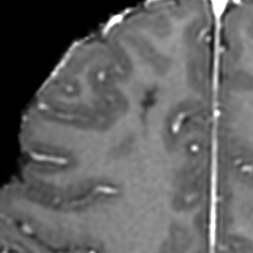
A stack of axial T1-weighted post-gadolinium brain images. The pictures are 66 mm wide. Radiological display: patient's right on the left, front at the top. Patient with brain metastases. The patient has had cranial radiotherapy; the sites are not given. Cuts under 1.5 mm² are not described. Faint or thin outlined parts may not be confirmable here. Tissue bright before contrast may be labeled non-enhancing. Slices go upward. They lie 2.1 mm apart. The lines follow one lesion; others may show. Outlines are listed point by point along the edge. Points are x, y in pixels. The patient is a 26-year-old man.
Slice 1: the lesion has no outline here.
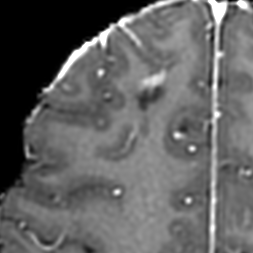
Slice 2: 8 × 3 mm, outline 155,75 161,75 165,77 166,81 154,88 138,90 141,84 148,85 151,82 151,78.
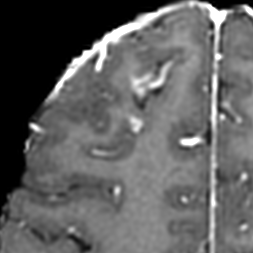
Slice 3: 17 × 7 mm in two parts, parts at outline 129,116 138,126 135,133 127,124 and outline 159,75 165,77 166,82 158,90 149,91 138,99 136,92 131,87 135,87 137,90 143,90 152,83 154,77.
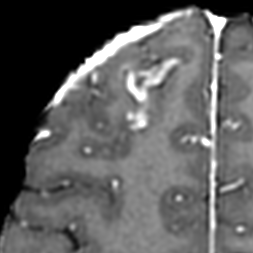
Slice 4: 22 × 10 mm in three parts, parts at outline 165,58 169,58 170,62 161,74 165,80 150,91 150,100 147,105 147,125 142,127 143,121 136,116 138,105 136,94 139,91 140,84 144,90 147,88 151,77 149,75 147,77 138,78 131,86 134,95 129,96 125,88 128,74 129,72 146,71 153,64 159,63 and outline 127,113 131,116 130,120 126,119 and outline 129,126 135,127 136,129 136,133 135,134 129,131 128,128.
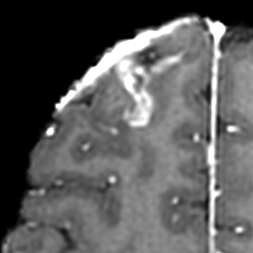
Slice 5: 20 × 16 mm in two parts, parts at outline 163,57 168,61 161,66 162,75 150,85 161,107 152,120 143,125 134,109 134,102 141,94 136,86 128,81 129,76 123,72 121,76 130,94 123,90 115,74 115,64 132,58 148,71 and outline 125,111 130,117 130,120 128,122 124,121 123,119 123,112.
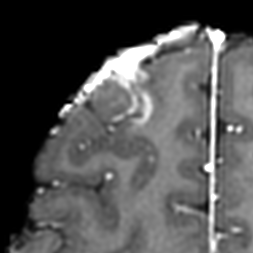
Slice 6: 17 × 9 mm, outline 123,64 139,64 149,75 142,91 145,94 152,91 158,97 155,117 147,124 140,120 130,120 138,114 128,108 131,97 115,79 115,72.
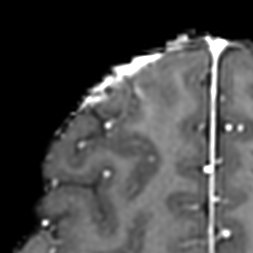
Slice 7: 8 × 2 mm, faint, outline 134,84 139,86 142,93 147,97 146,112 142,111 142,103 134,90.
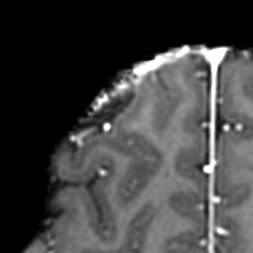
Slice 8: the lesion has no outline here.
- There is enhancement along the surgical cavity in the right frontal lobe.
- It extends over 22 mm in the axial plane and 13 mm in height; volume 0.61 mL.